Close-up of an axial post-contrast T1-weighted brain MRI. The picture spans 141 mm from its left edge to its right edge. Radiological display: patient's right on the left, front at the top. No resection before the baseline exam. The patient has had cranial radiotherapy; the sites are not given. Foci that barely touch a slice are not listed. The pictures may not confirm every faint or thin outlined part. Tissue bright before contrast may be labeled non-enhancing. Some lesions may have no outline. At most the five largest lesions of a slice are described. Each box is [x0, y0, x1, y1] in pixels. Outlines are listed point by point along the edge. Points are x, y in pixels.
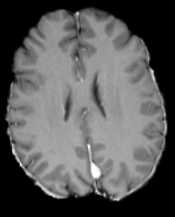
{"lesion 1": "thin, surface-based enhancing metastasis on the right, 70 mm from end to end in three parts; parts at box [9, 130, 10, 133] and box [10, 134, 11, 139] and outline 12,145 15,147 18,157 24,163 24,167 34,177 36,177 38,181 46,188 50,189 51,191 59,195 65,195 65,198 53,198 51,195 48,195 40,186 36,185 36,181 27,176 24,169 17,162 15,155 12,153", "lesion 2": "sheet-like enhancing lesion over the left cerebral hemisphere, 131 mm from end to end in four parts, faint; largest parts at (121, 196) and outline 140,39 145,41 146,48 148,49 149,51 149,56 150,57 149,59 149,64 146,63 146,55 145,54 145,48 142,45 142,44 140,43 and outline 149,69 152,69 154,71 154,76 155,77 155,80 157,81 158,86 160,90 160,94 162,96 163,96 163,98 164,99 164,107 166,109 166,116 164,116 164,111 163,109 161,108 161,100 159,96 158,91 157,90 157,87 155,86 154,83 151,80 151,74 149,72"}